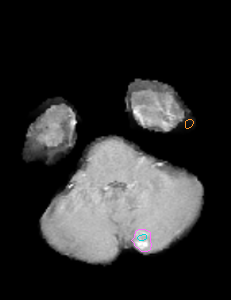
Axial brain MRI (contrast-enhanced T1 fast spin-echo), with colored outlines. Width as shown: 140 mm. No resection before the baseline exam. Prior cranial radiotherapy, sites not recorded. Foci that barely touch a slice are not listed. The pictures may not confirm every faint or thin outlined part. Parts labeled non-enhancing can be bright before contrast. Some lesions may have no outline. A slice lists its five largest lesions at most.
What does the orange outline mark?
There is a surgical cavity in the left temporal lobe, 6 × 4 mm on this slice.
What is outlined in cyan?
The non-enhancing core, 5 × 3 mm.
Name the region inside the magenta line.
There is an enhancing metastasis in the left cerebellar hemisphere, measuring 14 × 12 mm. Its center does not enhance.